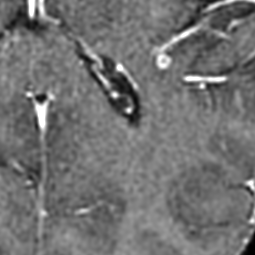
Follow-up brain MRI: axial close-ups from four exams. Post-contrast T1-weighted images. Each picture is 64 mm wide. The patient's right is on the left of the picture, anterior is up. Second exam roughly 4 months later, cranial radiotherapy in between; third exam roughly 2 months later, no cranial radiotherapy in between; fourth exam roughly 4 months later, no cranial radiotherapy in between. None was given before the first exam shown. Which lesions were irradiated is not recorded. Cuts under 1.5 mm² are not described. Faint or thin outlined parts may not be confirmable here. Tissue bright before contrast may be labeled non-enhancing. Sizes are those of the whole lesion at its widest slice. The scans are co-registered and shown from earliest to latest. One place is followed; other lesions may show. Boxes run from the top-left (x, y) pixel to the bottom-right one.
First exam: 5 mm, 0.04 mL, box (155, 52) to (172, 69).
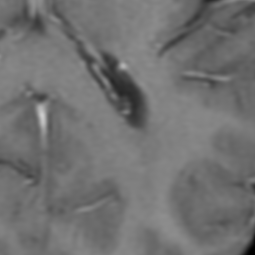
Second exam: no lesion outlined at this place.
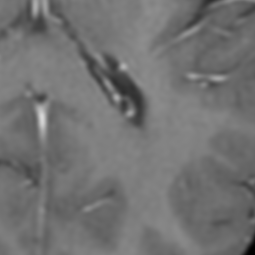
Third exam: no lesion outlined at this place.
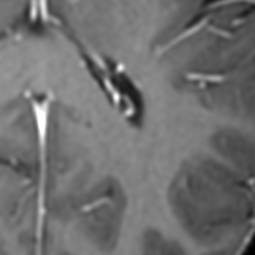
Fourth exam: no lesion outlined at this place.
- Target: a lesion in the left cerebral hemisphere.
- On the second exam, it is no longer outlined (previously 5 mm).
- On the third exam, it still has no outline.
- On the fourth exam, it still has no outline.